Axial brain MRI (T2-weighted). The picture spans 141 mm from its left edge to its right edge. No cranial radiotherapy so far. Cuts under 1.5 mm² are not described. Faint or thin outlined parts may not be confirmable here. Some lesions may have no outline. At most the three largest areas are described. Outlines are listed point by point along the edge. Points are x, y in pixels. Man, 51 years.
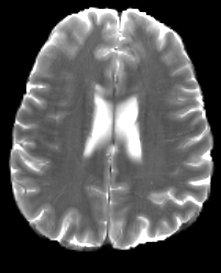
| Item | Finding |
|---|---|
| Edema 1 | 14 × 11 mm in the left frontal lobe; outline (136, 42) (140, 42) (143, 45) (144, 53) (143, 55) (140, 56) (140, 60) (136, 64) (133, 64) (131, 61) (126, 59) (125, 56) (129, 56) (130, 58) (135, 58) (135, 59) (136, 58) (135, 53) (132, 51) (132, 48) (135, 46) |